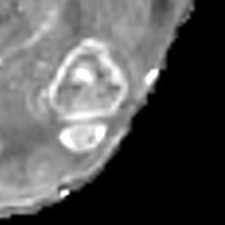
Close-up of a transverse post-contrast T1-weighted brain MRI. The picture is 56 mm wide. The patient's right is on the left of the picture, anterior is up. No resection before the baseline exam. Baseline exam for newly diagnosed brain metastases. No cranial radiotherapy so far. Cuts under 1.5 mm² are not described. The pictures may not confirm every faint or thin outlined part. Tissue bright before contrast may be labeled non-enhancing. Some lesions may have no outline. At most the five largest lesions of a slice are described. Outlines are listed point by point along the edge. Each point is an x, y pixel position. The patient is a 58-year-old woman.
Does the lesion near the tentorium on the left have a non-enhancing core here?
Yes, a non-enhancing core is outlined in it.
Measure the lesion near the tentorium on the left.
About 29 × 24 mm.